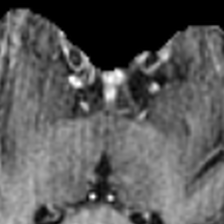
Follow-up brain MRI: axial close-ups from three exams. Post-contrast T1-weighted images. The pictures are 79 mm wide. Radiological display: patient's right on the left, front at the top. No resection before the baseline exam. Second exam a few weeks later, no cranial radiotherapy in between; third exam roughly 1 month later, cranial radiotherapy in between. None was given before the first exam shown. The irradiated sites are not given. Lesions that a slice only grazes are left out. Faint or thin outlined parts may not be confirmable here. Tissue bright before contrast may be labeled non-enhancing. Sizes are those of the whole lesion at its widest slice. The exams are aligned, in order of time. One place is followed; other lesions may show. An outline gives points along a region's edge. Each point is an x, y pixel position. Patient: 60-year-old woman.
First exam: 14 × 8 mm, 0.27 mL, outline 116,69 122,73 123,80 117,86 115,106 113,109 108,109 102,101 100,75 103,71.
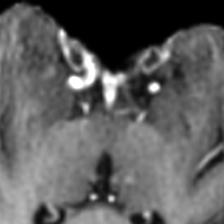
Second exam: 14 × 8 mm, 0.26 mL, outline 108,72 113,77 122,75 123,79 117,84 117,98 113,109 104,108 106,104 102,101 102,77.
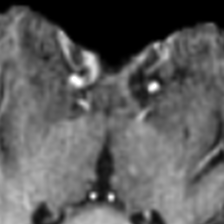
Third exam: no lesion outlined at this place.
{"lesion": "lesion in the paramedian frontal region", "second exam": "measures about the same, 14 mm", "third exam": "is no longer outlined (previously 14 mm)"}